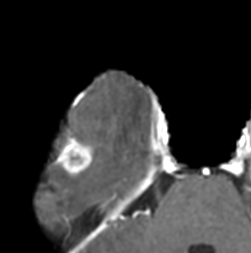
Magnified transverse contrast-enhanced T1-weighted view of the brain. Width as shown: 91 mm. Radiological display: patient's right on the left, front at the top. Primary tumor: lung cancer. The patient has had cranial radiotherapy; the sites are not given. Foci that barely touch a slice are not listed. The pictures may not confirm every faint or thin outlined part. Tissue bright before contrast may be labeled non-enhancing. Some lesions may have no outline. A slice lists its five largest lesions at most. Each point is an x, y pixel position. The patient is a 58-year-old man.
- There is a metastatic lesion in the right temporal lobe, measuring 14 × 14 mm. A small part of it does not enhance. In the picture: (75, 158).